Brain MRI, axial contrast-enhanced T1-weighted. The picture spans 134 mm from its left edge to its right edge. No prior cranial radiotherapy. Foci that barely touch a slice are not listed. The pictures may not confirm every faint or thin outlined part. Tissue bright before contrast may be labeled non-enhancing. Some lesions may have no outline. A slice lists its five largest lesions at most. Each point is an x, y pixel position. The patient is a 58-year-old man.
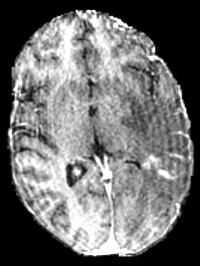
- A resection cavity of 31 × 20 mm lies in the left temporal lobe. Position: (171, 167).
- Enhancing tissue at the cavity margin, 26 × 14 mm in two parts, lies in the left temporal lobe. Position: parts at (148, 164) and (166, 152).